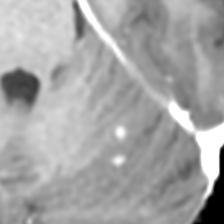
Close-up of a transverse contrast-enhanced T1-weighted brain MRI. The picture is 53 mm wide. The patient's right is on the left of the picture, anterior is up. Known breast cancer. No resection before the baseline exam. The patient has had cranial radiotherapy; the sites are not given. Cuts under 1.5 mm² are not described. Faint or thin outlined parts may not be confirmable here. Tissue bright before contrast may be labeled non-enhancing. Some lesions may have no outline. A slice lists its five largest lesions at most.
There is an enhancing metastasis in the left cerebellar hemisphere, measuring 4 mm. An enhancing metastasis, 4 mm, lies in the left cerebellar hemisphere.